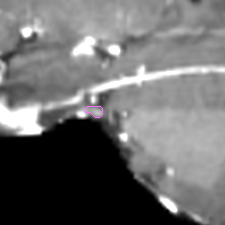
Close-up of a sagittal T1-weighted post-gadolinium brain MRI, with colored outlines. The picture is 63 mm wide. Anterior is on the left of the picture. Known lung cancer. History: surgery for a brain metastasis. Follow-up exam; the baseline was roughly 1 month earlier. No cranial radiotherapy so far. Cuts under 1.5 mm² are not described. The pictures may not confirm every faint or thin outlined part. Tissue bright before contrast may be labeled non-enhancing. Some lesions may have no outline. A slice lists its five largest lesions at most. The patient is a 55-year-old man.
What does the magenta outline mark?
An enhancing metastasis on the right measures 5 × 3 mm.